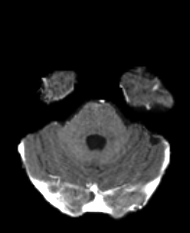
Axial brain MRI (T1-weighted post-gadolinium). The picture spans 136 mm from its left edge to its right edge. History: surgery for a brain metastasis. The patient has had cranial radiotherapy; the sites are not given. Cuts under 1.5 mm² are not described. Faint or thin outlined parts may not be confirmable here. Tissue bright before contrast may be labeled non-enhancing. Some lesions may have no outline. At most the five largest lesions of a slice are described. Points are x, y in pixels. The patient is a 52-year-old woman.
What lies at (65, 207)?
There is enhancing tissue at the cavity margin over the right cerebral hemisphere, measuring 11 × 9 mm.
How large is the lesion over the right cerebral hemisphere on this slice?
About 11 × 9 mm.